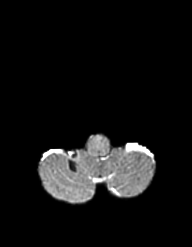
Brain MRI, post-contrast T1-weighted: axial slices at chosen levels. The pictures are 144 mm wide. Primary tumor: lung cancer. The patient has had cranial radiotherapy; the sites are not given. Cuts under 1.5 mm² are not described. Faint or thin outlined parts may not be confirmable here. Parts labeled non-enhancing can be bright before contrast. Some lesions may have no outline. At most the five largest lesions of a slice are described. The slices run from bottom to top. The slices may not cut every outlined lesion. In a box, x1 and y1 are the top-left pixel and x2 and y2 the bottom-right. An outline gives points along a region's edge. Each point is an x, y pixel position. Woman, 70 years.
Slice 1: Surgical cavity in the right cerebellar hemisphere, 12 × 7 mm; outline 68,160 72,160 76,163 77,173 69,169.
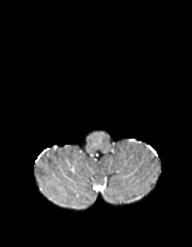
Slice 2: Enhancement along the surgical cavity in the right cerebellar hemisphere, 11 mm long and up to 2 mm thick, outline 65,159 68,159 69,162 71,165 69,167 71,169 72,166 74,166 74,171 69,171 68,169 68,165.
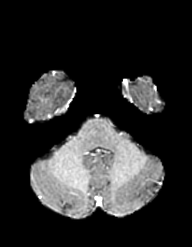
Slice 3: No metastasis is outlined at this level.
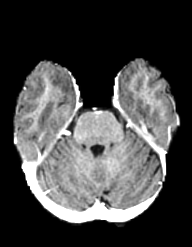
Slice 4: No metastasis recorded here.
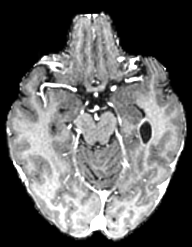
Slice 5: Ring-enhancing lesion in the left temporal lobe, 23 × 14 mm, outline 145,117 153,123 155,137 149,146 143,147 137,136 137,125.
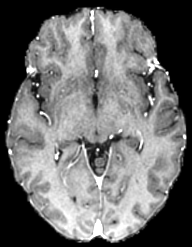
Slice 6: No metastasis recorded here.
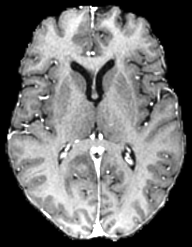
Slice 7: Enhancing mass in the right parieto-occipital region, 4 mm, box x1=82 y1=165 x2=87 y2=169.
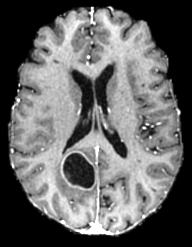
Slice 8: Ring-enhancing metastasis in the right parieto-occipital region, 34 × 26 mm, outline 74,150 85,153 95,165 97,183 92,191 69,188 62,178 61,162 68,152.
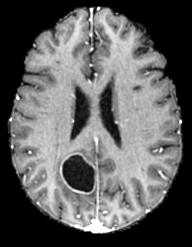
Slice 9: Ring-enhancing metastasis in the right parieto-occipital region, 35 × 27 mm, outline 74,152 83,153 95,165 97,183 92,194 72,192 61,178 59,167 62,160.
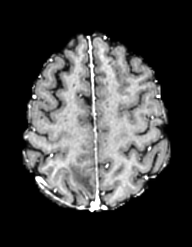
Slice 10: Faint lesion in the left frontal lobe, 7 × 5 mm, outline 109,60 115,61 115,64 112,64 108,67 106,63; metastatic lesion in the left frontal lobe, 6 × 5 mm, outline 147,113 150,114 150,117 148,119 144,120 144,117 145,116 144,114 146,114.
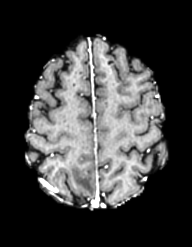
Slice 11: Metastasis in the left frontal lobe, 8 × 7 mm, outline 106,59 110,60 114,59 114,64 107,68; lesion in the left frontal lobe, 3 mm, box x1=145 y1=117 x2=148 y2=120.
- Four metastases are outlined on this exam, with a total volume of 16 mL.
- The largest by volume, 35 × 27 mm, is in the right parieto-occipital region.
- Surgical cavity in the right cerebellar hemisphere, 11 × 6 mm, with 0.08 mL of enhancing tissue at its margin.